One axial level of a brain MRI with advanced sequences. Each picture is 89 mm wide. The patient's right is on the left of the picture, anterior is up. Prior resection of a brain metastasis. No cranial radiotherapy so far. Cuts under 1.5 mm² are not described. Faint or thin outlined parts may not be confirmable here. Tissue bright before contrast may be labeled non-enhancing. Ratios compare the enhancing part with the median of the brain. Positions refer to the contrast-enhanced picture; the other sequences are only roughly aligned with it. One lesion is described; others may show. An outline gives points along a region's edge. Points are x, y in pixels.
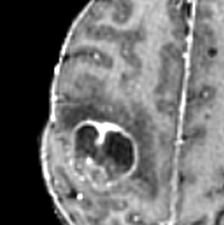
Contrast-enhanced T1-weighted image.
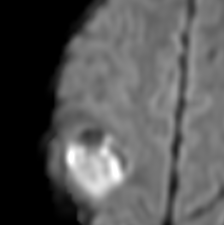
Diffusion-weighted image.
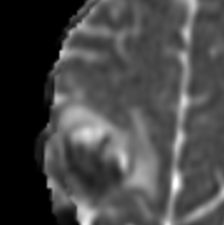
ADC map.
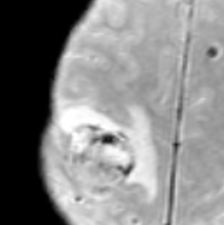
Susceptibility-weighted image.
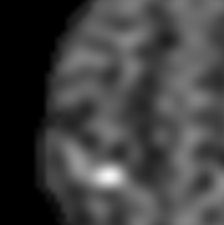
Arterial spin labeling perfusion image.
A ring-enhancing lesion in the right frontoparietal region measures 31 × 30 mm. A rim of enhancement surrounds a non-enhancing core. Location in the picture: outline 89,116 128,130 141,153 136,173 106,192 77,187 69,175 70,131.